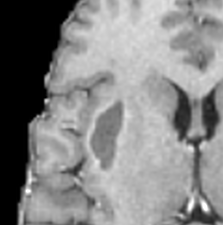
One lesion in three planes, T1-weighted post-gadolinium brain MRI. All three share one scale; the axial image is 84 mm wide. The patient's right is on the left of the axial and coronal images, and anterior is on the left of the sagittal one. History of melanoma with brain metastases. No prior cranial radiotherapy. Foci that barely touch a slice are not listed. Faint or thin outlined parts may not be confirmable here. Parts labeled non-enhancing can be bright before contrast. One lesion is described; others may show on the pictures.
Axial: 27 × 14 mm, faint.
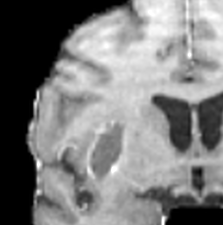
Coronal: 26 × 15 mm, faint.
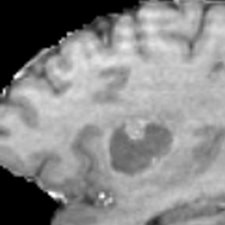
Sagittal: 30 × 25 mm, faint.
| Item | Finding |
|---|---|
| Lesion | metastatic lesion in the right cerebral hemisphere |
| Size | 27 × 14 mm axial, 25 mm high, 4.8 mL |
| Non-enhancing core | 72% |